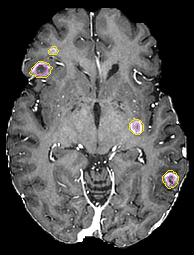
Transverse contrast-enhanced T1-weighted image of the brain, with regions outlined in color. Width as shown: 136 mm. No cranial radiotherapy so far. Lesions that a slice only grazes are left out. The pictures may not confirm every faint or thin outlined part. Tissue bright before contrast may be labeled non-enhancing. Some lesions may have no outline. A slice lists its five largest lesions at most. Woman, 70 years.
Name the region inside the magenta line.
The non-enhancing core, 9 × 8 mm.
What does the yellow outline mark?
In the right frontal lobe there is an enhancing metastasis, 16 × 12 mm. It enhances as a rim around a non-enhancing center. There is a metastasis in the right frontal lobe, measuring 7 × 6 mm. An enhancing lesion, 10 × 10 mm, lies in the left cerebral hemisphere. A non-enhancing core lies within it. An enhancing metastasis, 12 × 11 mm, lies in the left temporal lobe. It has a non-enhancing center.